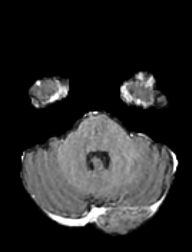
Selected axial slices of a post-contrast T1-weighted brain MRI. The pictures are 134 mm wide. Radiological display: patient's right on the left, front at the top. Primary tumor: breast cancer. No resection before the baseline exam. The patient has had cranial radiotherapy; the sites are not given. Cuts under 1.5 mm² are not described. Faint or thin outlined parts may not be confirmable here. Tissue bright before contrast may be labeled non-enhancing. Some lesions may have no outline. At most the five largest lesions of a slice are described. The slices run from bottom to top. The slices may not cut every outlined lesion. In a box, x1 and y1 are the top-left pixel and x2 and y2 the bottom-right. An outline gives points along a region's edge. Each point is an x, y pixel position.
Slice 1: No lesion marked on this slice.
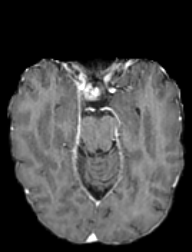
Slice 2: Poorly enhancing lesion in the left temporo-occipital region, 5 mm, box x1=133 y1=210 x2=137 y2=216.
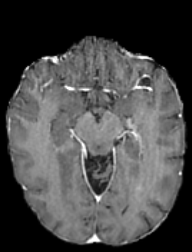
Slice 3: Lesion in the left cerebral hemisphere, 4 mm, box x1=136 y1=185 x2=140 y2=190.
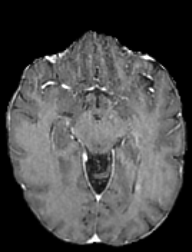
Slice 4: Lesion in the right occipital lobe, 4 mm, box x1=40 y1=210 x2=45 y2=214; enhancing nodule in the left cerebral hemisphere, 5 mm.
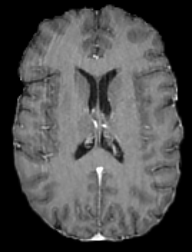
Slice 5: No metastasis recorded here.
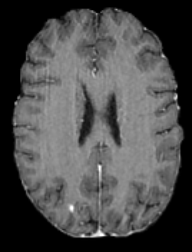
Slice 6: Metastasis in the right parieto-occipital region, 8 × 6 mm.
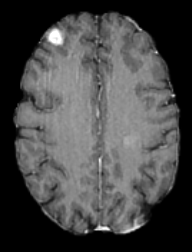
Slice 7: Metastatic lesion in the right frontal lobe, 14 × 14 mm; sheet-like enhancing lesion over the left parieto-occipital region, 17 mm long and up to 5 mm thick; lesion in the left frontoparietal region, 13 × 9 mm, box x1=123 y1=134 x2=137 y2=149.
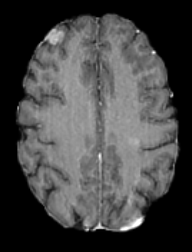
Slice 8: Enhancing lesion in the right frontal lobe, 13 × 12 mm; enhancing nodule in the right parieto-occipital region, 7 × 6 mm; plaque-like enhancing deposit over the left parieto-occipital region, 19 mm long and up to 7 mm thick; faint lesion in the left frontoparietal region, 8 × 6 mm, box x1=129 y1=137 x2=140 y2=146.
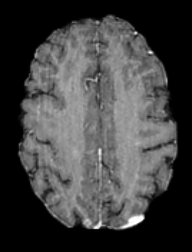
Slice 9: Lesion in the right frontoparietal region, 6 × 5 mm, box x1=73 y1=150 x2=79 y2=157; enhancing nodule in the right parieto-occipital region, 7 × 6 mm; thin, surface-based enhancing metastasis over the left parieto-occipital region, 19 mm long and up to 7 mm thick; faint lesion in the left frontoparietal region, 4 mm, box x1=135 y1=142 x2=140 y2=146.
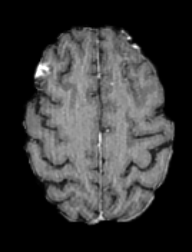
Slice 10: Enhancing metastasis in the right frontal lobe, 15 × 10 mm; lesion in the left frontal lobe, 3 mm, box x1=110 y1=82 x2=113 y2=86.
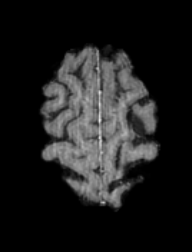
Slice 11: No metastasis is outlined at this level.
The exam shows 11 outlined metastases, 3.2 mL in all. The largest by volume, 14 × 14 mm, is in the right frontal lobe.